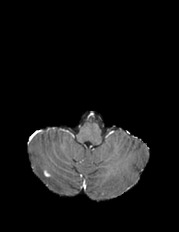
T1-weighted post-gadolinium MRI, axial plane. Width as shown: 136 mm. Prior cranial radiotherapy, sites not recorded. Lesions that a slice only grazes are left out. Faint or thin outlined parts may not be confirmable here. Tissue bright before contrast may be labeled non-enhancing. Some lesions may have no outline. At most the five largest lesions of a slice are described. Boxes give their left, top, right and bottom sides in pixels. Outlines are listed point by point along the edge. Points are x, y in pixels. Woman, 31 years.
{"lesions on this slice": 2, "lesion 1": "enhancing metastasis in the right cerebellar hemisphere, 7 × 5 mm; outline (44, 169) (51, 176) (45, 177) (43, 172)", "lesion 2": "poorly enhancing lesion in the left cerebellar hemisphere, 2 mm; box left=102, top=192, right=104, bottom=195"}